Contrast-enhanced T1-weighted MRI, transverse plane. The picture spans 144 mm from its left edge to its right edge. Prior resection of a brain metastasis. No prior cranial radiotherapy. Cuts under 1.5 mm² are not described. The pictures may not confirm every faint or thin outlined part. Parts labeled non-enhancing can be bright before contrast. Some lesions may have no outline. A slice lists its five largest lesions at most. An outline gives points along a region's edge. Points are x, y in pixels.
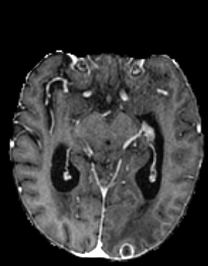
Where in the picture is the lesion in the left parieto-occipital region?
Outline 123,243 130,243 135,246 135,257 134,258 122,258 119,255 118,253 119,247.
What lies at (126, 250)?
A metastatic lesion in the left parieto-occipital region measures 13 × 12 mm. Its center does not enhance.
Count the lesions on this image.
One: 13 × 12 mm in the left parieto-occipital region.